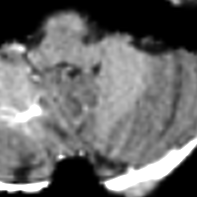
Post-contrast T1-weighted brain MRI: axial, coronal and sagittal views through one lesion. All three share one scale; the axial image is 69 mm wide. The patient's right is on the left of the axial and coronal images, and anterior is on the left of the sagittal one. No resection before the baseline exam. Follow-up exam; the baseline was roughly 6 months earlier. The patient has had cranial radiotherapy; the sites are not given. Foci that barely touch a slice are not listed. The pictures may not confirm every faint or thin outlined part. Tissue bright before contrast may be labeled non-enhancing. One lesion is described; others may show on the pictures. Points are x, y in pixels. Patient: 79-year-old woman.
Axial: 5 × 4 mm, faint, (54, 58).
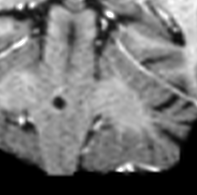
Coronal: 4 mm, faint, (54, 111).
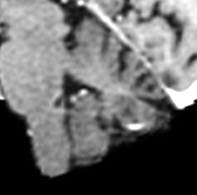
Sagittal: 4 mm, faint, (59, 111).
The images show enhancing tissue at the cavity margin in the brainstem. It extends over 5 mm in the axial plane and 3 mm in height; volume 0.02 mL.